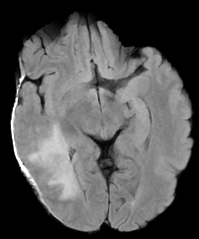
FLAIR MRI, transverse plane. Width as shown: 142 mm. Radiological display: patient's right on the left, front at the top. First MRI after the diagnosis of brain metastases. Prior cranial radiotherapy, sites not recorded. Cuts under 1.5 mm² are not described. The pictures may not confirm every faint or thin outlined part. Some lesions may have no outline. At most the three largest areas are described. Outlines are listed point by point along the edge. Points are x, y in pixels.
Bright signal of 55 × 32 mm borders the surgical cavity in the right temporal lobe. Extent of the bright signal: outline 53,124 60,126 70,145 70,160 74,161 81,190 74,199 60,199 61,191 47,184 46,172 26,158 33,144 45,136, leaving out outline 61,155 62,161 59,162 57,166 57,171 51,171 48,168 48,161 54,156 57,159 58,159.